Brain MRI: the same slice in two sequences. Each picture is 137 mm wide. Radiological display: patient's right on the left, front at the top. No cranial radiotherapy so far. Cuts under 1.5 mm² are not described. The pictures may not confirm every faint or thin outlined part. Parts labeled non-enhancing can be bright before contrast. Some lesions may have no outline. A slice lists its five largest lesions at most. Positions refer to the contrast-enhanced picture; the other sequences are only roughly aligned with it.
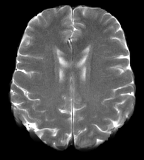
T2-weighted image.
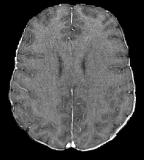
Post-contrast T1-weighted image.
A plaque-like enhancing deposit over the right frontotemporal region measures 77 mm from end to end in four parts. There is a plaque-like enhancing deposit over the right parieto-occipital region, measuring 35 mm long and up to 4 mm thick. A plaque-like enhancing deposit, 125 mm from end to end in four parts, lies over the left cerebral hemisphere.